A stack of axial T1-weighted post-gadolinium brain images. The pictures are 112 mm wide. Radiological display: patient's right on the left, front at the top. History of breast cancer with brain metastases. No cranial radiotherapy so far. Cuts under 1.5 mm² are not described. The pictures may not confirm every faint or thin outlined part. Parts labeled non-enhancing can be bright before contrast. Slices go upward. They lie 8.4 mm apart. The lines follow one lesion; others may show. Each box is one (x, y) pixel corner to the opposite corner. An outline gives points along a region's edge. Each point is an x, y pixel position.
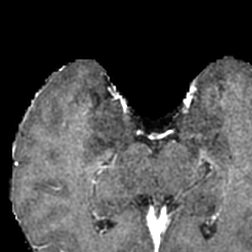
Slice 1: the lesion has no outline here.
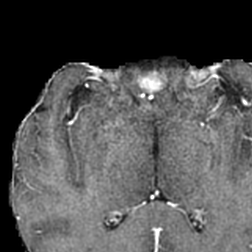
Slice 2: 25 mm from end to end in three parts, parts at box (22, 115) to (30, 125) and outline 43,98 44,101 40,107 36,110 34,114 30,114 35,104 and outline 52,78 53,81 51,81 46,86 45,82.
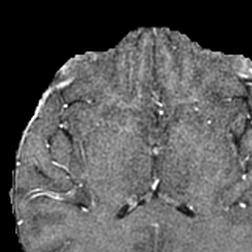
Slice 3: 48 mm long and up to 4 mm thick, outline 64,65 66,73 61,77 59,86 55,89 53,95 47,99 45,103 45,108 42,110 42,114 36,119 36,122 33,122 31,124 31,127 28,130 27,138 20,152 20,160 16,161 17,151 20,146 20,140 23,135 23,131 28,123 31,121 31,118 39,105 39,100 42,97 42,94 46,89 50,87 56,71.
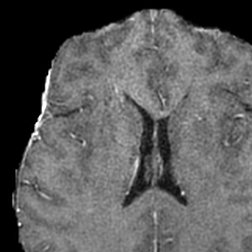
Slice 4: 51 mm from end to end in three parts, parts at box (20, 160) to (25, 166) and outline 52,64 55,65 52,69 50,94 45,106 45,118 39,127 39,133 34,135 34,143 28,150 28,156 23,159 23,153 28,146 31,134 34,132 34,124 39,120 39,116 42,113 42,94 45,91 45,82 and box (53, 57) to (56, 62).
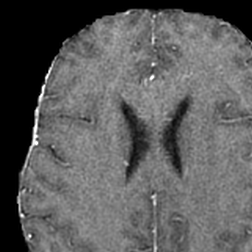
Slice 5: 77 mm long and up to 3 mm thick, outline 58,54 52,70 53,73 45,90 42,110 39,113 38,122 39,133 41,137 37,142 37,147 33,148 31,151 29,165 22,177 23,210 28,219 25,223 20,219 17,204 18,190 20,187 20,173 31,146 34,127 34,110 39,105 39,96 42,92 42,86 45,83 45,76.
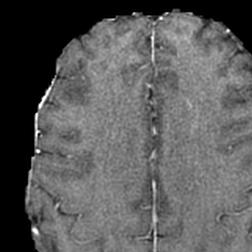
Slice 6: 70 mm from end to end in four parts, largest parts at outline 31,157 36,158 31,173 30,201 25,206 25,196 28,188 28,173 31,168 and box (34, 112) to (41, 155) and outline 57,64 60,64 61,67 59,69 59,74 56,76 56,81 54,83 55,85 50,92 50,95 49,96 50,100 48,100 45,103 45,105 42,107 42,109 41,110 39,109 39,104 42,100 42,97 45,94 45,91 51,85 51,83 53,81 53,79 56,74 56,65.
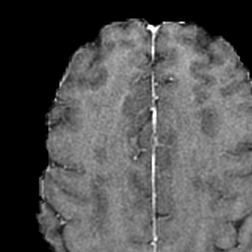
Slice 7: 55 mm from end to end in two parts, parts at box (42, 182) to (45, 196) and outline 65,75 67,75 67,78 64,80 64,87 61,88 60,85.
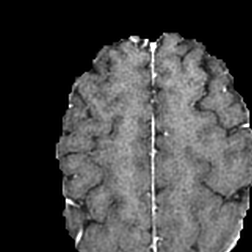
Slice 8: the lesion has no outline here.
- The images show a thin, surface-based enhancing metastasis over the right frontotemporal region.
- It extends over 77 mm in the axial plane and 52 mm in height; volume 3.9 mL.